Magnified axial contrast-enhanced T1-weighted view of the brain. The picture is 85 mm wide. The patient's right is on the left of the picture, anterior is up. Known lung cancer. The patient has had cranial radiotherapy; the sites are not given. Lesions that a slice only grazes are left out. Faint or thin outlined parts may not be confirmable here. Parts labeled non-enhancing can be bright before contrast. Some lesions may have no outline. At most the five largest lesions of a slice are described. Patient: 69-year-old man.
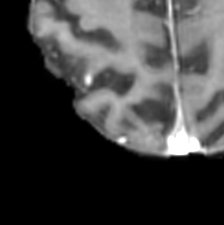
In the right parietal lobe there is an enhancing metastasis, 6 × 4 mm.